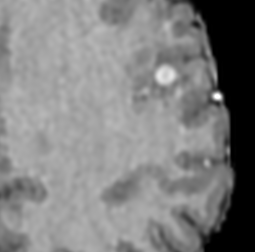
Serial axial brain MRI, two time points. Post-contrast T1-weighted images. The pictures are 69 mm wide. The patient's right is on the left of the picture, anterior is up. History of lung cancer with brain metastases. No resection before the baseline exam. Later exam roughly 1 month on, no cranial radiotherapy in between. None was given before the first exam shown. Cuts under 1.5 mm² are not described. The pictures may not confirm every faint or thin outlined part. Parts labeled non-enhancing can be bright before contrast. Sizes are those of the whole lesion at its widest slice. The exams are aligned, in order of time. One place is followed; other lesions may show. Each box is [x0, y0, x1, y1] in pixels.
First exam: 8 × 7 mm, 0.21 mL in two parts, parts at box [152, 64, 181, 88] and box [143, 88, 150, 95].
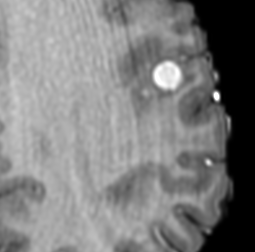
Second exam: 13 × 8 mm, 0.37 mL, parts at box [142, 90, 147, 95] and box [152, 61, 184, 93].
A lesion in the left frontoparietal region is followed. On the second exam, it has a volume of 0.37 mL, previously 0.21 mL.